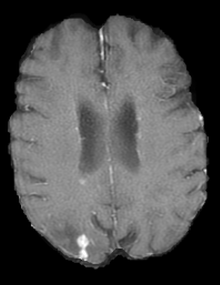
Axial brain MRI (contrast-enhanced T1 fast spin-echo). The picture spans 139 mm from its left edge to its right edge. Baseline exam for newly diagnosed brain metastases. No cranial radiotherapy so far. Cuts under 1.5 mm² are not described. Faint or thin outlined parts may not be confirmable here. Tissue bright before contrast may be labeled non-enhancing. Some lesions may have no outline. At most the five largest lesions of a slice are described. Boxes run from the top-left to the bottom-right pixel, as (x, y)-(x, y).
In the right parieto-occipital region there is a metastasis, 16 × 8 mm. It is partly non-enhancing. Position: box (78, 233)-(90, 258).